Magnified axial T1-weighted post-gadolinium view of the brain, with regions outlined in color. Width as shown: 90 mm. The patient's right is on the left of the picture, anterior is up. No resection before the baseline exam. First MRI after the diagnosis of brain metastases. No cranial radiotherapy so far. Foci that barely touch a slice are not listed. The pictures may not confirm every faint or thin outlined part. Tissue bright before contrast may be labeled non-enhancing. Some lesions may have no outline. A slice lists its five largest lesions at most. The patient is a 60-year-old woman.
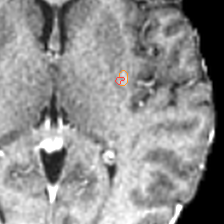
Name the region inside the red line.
The non-enhancing core, 4 mm.
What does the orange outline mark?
A metastasis, 6 × 4 mm, lies in the left deep gray matter. A non-enhancing core lies within it.